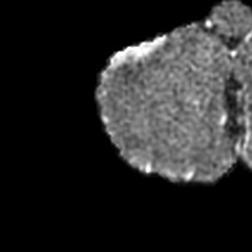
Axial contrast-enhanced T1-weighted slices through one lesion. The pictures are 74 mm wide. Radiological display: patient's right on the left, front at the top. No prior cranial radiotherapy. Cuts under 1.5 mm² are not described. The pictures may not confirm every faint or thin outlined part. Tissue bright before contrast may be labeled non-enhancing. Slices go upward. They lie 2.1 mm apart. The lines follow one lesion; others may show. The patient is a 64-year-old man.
Slice 1: the lesion has no outline here.
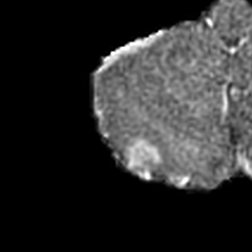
Slice 2: 11 × 10 mm.
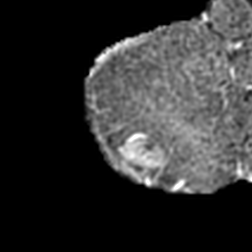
Slice 3: 15 × 14 mm, with a non-enhancing core.
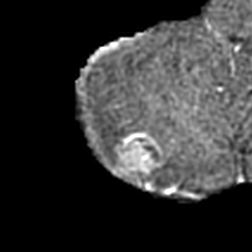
Slice 4: 16 × 14 mm, with a non-enhancing core.
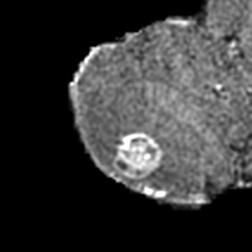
Slice 5: 16 × 14 mm, with a non-enhancing core.
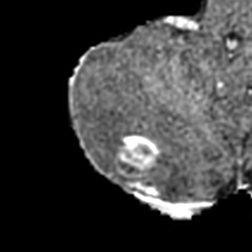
Slice 6: 15 × 13 mm, with a non-enhancing core.
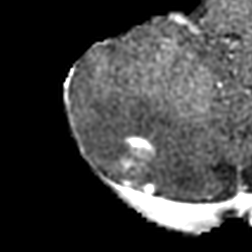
Slice 7: 12 × 10 mm.
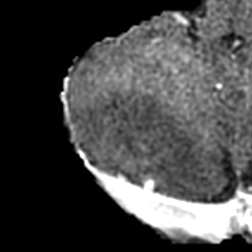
Slice 8: the lesion has no outline here.
Findings: There is a metastatic lesion in the right cerebellar hemisphere. Overall size: 16 × 14 mm axially, 14 mm craniocaudally; volume 1.6 mL. The non-enhancing core makes up 15% of its volume.